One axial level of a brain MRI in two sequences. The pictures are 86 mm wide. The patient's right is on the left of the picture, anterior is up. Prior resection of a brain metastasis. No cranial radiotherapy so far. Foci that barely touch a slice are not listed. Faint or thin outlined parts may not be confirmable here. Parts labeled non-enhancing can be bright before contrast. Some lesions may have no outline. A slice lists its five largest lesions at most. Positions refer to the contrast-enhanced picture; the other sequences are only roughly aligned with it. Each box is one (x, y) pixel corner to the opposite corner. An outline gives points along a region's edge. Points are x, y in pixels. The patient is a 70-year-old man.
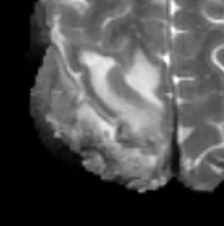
T2-weighted image.
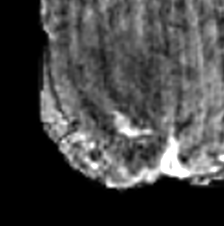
T1-weighted post-gadolinium image.
- There is a surgical cavity in the right frontoparietal region, 17 × 9 mm on this slice. T2/FLAIR-bright signal of 38 × 14 mm, edema or treatment change, borders it. Position: box (117, 124) to (159, 148).
- Enhancing tissue at the cavity margin in the right frontoparietal region measures 18 mm long and up to 5 mm thick. The bright signal around the cavity reaches it. In the picture: outline 113,111 123,113 129,118 130,123 136,128 141,130 153,130 153,133 150,135 133,136 128,133 128,127 126,124 122,128 114,128.